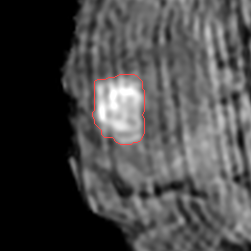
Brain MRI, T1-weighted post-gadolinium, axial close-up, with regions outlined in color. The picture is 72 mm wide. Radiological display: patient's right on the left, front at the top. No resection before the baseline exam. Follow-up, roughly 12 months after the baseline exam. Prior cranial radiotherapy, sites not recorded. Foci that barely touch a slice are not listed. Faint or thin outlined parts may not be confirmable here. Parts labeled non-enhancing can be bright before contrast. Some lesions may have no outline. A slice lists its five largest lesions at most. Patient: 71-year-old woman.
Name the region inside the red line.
An enhancing lesion, 21 × 18 mm, lies in the right frontal lobe.